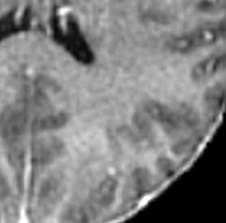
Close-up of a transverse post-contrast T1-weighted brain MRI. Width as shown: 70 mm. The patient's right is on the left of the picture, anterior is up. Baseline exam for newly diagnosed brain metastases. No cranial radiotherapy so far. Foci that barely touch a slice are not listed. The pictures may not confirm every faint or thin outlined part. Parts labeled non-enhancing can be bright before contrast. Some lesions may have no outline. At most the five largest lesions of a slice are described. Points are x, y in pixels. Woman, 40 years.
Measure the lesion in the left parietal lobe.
About 2 mm.
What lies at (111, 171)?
An enhancing lesion in the left parietal lobe measures 2 mm.
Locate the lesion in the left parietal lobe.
(111, 171).